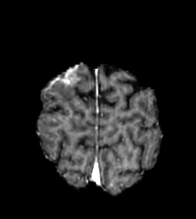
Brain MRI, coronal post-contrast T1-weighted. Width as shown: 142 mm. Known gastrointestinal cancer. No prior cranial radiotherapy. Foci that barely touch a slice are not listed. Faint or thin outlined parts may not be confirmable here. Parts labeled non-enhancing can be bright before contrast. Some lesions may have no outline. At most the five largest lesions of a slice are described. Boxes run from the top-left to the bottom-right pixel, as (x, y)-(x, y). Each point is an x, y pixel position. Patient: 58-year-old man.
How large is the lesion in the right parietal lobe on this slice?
About 3 mm.
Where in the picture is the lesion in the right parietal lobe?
Box (44, 88)-(47, 92).